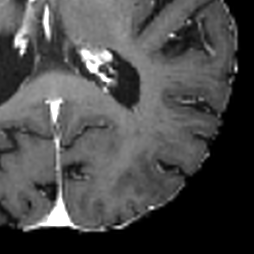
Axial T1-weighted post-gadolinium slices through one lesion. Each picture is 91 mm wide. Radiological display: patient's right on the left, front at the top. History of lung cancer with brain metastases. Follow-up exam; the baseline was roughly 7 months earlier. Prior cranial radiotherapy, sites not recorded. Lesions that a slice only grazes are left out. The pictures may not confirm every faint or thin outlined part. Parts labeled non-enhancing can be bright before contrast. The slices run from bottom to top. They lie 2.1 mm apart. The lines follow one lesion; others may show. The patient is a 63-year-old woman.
Slice 1: the lesion has no outline here.
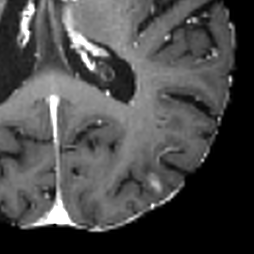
Slice 2: 8 × 5 mm.
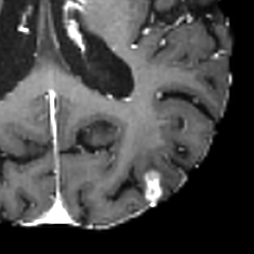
Slice 3: 14 × 7 mm.
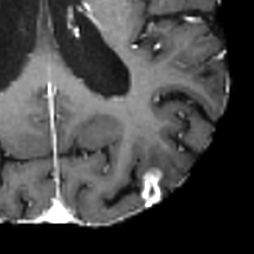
Slice 4: 15 × 9 mm, with a non-enhancing core.
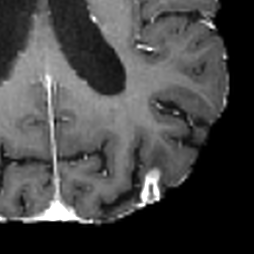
Slice 5: 14 × 9 mm, with a non-enhancing core.
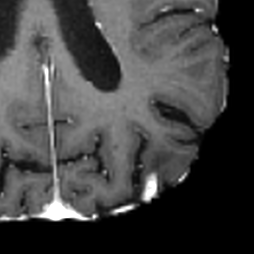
Slice 6: 10 × 6 mm.
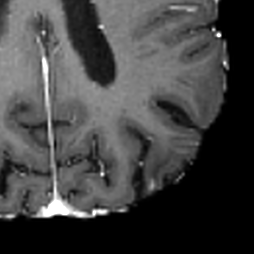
Slice 7: 4 mm.
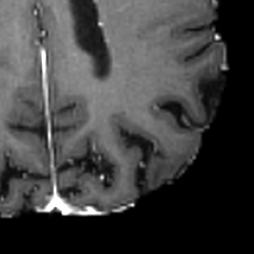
Slice 8: the lesion has no outline here.
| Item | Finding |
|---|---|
| Lesion | enhancing lesion in the left parieto-occipital region |
| Size | 15 × 9 mm axial, 12 mm high, 0.65 mL |
| Non-enhancing core | 6% |